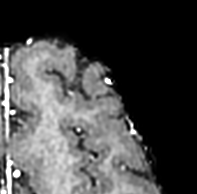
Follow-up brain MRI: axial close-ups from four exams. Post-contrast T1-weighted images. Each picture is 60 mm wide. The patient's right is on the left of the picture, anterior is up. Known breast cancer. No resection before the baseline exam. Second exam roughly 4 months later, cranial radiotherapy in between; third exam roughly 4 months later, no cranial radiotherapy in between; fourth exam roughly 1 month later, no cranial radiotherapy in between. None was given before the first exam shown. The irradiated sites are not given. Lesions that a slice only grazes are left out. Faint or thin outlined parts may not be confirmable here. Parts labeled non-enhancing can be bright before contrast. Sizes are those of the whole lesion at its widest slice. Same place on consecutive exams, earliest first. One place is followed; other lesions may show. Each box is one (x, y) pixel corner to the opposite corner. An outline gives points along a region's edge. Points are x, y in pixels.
First exam: no lesion outlined at this place.
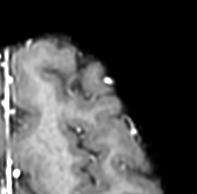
Second exam: no lesion outlined at this place.
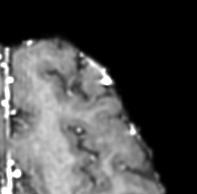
Third exam: 8 × 3 mm, 0.04 mL, outline 90,60 100,64 102,68 108,74 108,77 104,78 95,67 90,66 89,65.
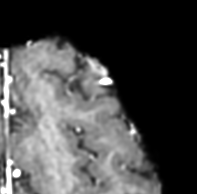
Fourth exam: 7 × 3 mm, 0.05 mL, box (87, 59) to (106, 76).
A metastasis at the surface of the left frontal lobe is followed. On the second exam, it has no outline yet. On the third exam, it is new, measuring 8 mm. On the fourth exam, it measures 7 mm, previously 8 mm (volume 0.04 to 0.05 mL).